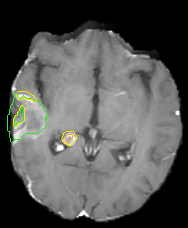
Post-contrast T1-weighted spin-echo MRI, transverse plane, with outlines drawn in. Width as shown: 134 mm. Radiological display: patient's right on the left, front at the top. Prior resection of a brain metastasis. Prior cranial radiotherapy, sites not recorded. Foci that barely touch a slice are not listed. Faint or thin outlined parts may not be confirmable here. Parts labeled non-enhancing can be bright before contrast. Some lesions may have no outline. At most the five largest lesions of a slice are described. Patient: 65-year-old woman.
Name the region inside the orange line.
The non-enhancing core, 6 × 4 mm.
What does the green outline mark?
There is a surgical cavity in the right temporoparietal region, 35 × 32 mm on this slice.
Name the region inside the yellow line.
In the right temporal lobe there is enhancement along the surgical cavity, 15 × 7 mm. Enhancing tissue at the cavity margin, 14 mm long and up to 5 mm thick, lies in the right frontotemporal region. An enhancing metastasis, 10 × 10 mm, lies in the right cerebral hemisphere. It has a non-enhancing center.